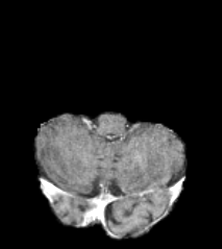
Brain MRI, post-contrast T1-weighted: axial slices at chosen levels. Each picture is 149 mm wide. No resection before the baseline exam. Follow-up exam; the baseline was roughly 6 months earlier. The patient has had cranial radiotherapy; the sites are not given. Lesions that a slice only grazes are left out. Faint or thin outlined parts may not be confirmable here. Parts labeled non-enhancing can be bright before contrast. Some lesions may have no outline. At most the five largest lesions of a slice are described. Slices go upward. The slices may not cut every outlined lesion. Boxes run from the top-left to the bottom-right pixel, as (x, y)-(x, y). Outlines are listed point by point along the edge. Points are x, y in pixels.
Slice 1: No metastasis recorded here.
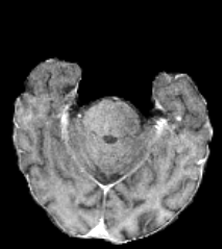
Slice 2: Enhancing metastasis in the left temporal lobe, 5 × 4 mm.
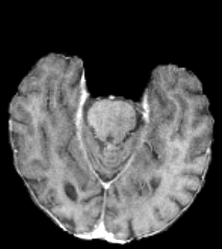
Slice 3: No metastasis recorded here.
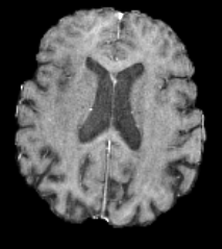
Slice 4: No metastasis recorded here.
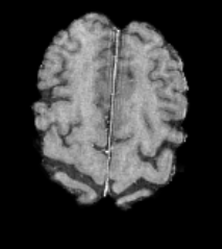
Slice 5: No lesion marked on this slice.
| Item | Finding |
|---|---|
| Metastasis | single, 5 × 4 mm in the left temporal lobe, 0.04 mL |